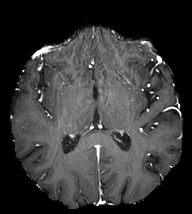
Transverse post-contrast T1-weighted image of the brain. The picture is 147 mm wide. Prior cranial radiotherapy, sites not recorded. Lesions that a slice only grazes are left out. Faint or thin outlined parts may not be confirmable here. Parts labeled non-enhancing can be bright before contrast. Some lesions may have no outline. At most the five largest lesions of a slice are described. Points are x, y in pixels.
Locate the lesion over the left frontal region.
(147, 43).
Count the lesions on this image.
One: 9 × 5 mm over the left frontal region.